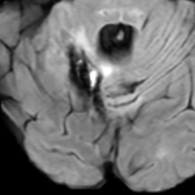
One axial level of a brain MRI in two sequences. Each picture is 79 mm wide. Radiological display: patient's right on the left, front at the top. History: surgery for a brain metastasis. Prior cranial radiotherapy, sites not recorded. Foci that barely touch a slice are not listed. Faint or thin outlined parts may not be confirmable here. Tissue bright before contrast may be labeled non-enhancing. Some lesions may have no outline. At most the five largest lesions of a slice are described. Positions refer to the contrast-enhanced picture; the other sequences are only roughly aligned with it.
FLAIR image.
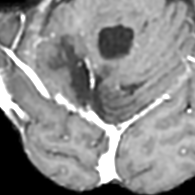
Post-contrast T1-weighted image.
A resection cavity of 43 × 16 mm lies in the right posterior fossa. T2/FLAIR-bright signal of 29 × 11 mm, edema or treatment change, borders it. Enhancement along the surgical cavity, 4 mm, lies in the right cerebellar hemisphere. It lies within the bright signal around the cavity.